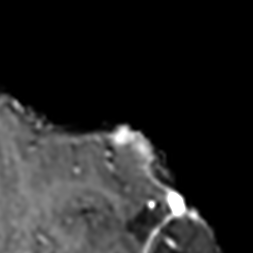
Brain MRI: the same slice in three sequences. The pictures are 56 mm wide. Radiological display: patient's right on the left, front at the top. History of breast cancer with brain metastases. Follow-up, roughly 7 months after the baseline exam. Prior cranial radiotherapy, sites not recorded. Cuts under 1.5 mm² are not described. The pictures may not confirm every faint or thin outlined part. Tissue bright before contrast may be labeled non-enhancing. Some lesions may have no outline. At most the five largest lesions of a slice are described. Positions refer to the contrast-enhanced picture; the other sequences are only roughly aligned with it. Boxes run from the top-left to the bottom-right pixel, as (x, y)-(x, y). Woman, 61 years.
Contrast-enhanced T1-weighted image.
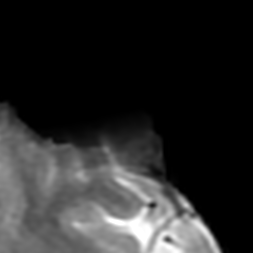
T2-weighted image.
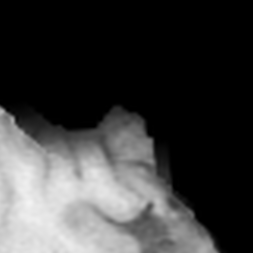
Unenhanced T1-weighted image.
- A plaque-like enhancing deposit, 12 mm long and up to 4 mm thick, lies over the left frontal region. Location in the picture: box (110, 125)-(154, 163).